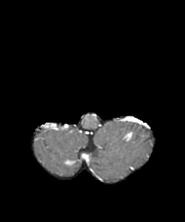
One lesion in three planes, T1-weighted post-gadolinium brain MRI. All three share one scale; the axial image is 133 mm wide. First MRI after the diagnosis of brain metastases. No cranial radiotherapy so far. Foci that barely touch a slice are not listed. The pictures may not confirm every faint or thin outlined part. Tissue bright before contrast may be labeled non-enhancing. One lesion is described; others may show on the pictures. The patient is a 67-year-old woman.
Axial: 10 × 6 mm.
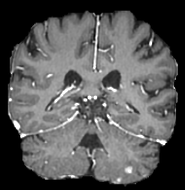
Coronal: 8 × 6 mm.
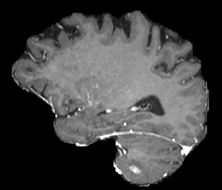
Sagittal: 10 × 6 mm.
{"lesion": "metastasis in the left cerebellar hemisphere", "size": "10 × 6 mm axial, 9 mm high, 0.21 mL"}